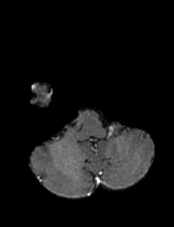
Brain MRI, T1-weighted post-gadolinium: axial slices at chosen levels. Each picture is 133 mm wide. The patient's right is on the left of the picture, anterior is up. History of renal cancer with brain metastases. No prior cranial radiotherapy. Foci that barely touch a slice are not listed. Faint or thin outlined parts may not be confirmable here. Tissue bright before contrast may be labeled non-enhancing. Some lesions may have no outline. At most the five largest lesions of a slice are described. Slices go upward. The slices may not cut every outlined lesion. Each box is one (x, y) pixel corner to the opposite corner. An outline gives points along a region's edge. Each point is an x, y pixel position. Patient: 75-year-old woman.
Slice 1: No metastasis recorded here.
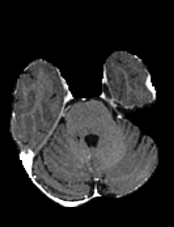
Slice 2: Thin, surface-based enhancing metastasis over the left temporal region, 23 mm long and up to 6 mm thick.
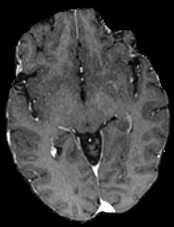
Slice 3: No metastasis recorded here.
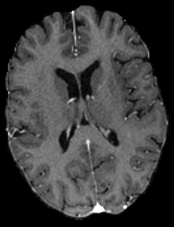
Slice 4: No metastasis recorded here.
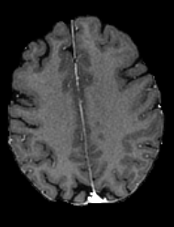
Slice 5: No metastasis is outlined at this level.
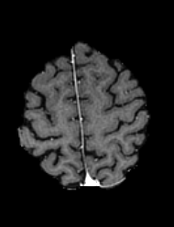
Slice 6: No metastasis recorded here.
{"metastasis": "single, 23 × 8 mm over the left temporal region, 0.79 mL"}